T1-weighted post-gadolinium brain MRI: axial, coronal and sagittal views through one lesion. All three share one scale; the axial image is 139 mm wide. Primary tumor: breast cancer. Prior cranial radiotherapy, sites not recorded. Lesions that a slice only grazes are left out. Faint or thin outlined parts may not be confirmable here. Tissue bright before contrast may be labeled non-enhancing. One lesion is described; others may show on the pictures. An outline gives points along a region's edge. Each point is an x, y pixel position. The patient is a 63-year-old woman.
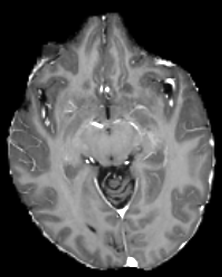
Axial: 46 mm long and up to 4 mm thick, outline (34, 220) (37, 220) (39, 226) (44, 226) (45, 229) (48, 230) (50, 236) (60, 245) (64, 246) (65, 248) (69, 250) (73, 256) (77, 257) (78, 259) (85, 261) (88, 264) (92, 265) (92, 267) (88, 267) (87, 265) (82, 264) (76, 259) (74, 259) (71, 256) (69, 256) (68, 254) (63, 253) (56, 248) (52, 244) (50, 240) (44, 236) (43, 232) (40, 230) (40, 228) (37, 226).
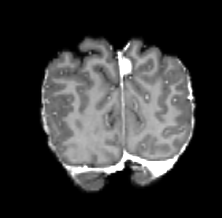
Coronal: 68 × 12 mm, outline (48, 73) (48, 82) (50, 84) (50, 90) (48, 92) (48, 105) (50, 106) (50, 113) (48, 113) (45, 116) (48, 119) (48, 125) (50, 126) (52, 138) (55, 140) (56, 150) (64, 161) (75, 171) (73, 178) (70, 172) (60, 164) (56, 158) (55, 153) (51, 150) (51, 147) (48, 144) (48, 136) (45, 133) (45, 126) (41, 119) (41, 109) (43, 107) (41, 103) (41, 86) (43, 85) (45, 75).
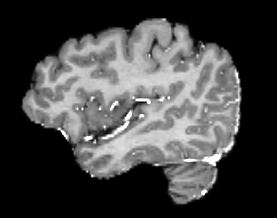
Sagittal: 54 × 9 mm, outline (235, 73) (238, 73) (239, 87) (241, 88) (241, 93) (239, 94) (239, 96) (241, 99) (239, 101) (238, 133) (235, 136) (234, 146) (231, 148) (227, 155) (224, 153) (220, 157) (220, 151) (222, 150) (222, 147) (226, 146) (231, 141) (230, 127) (233, 125) (233, 121) (238, 118) (238, 116) (235, 113).
Findings: There is a thin, surface-based enhancing metastasis over the right cerebral hemisphere. It extends over 46 mm in the axial plane and 67 mm in height; volume 2.8 mL.